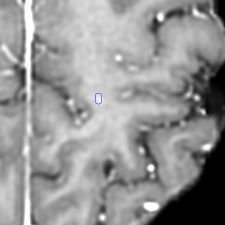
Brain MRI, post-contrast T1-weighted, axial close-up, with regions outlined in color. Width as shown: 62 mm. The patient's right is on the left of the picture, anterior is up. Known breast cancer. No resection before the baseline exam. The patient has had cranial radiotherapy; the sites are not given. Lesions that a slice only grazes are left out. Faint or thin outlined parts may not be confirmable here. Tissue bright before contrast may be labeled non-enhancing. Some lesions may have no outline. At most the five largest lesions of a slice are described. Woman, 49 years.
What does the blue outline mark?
A poorly enhancing lesion, 3 mm, lies in the left frontoparietal region.